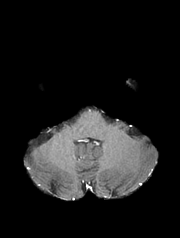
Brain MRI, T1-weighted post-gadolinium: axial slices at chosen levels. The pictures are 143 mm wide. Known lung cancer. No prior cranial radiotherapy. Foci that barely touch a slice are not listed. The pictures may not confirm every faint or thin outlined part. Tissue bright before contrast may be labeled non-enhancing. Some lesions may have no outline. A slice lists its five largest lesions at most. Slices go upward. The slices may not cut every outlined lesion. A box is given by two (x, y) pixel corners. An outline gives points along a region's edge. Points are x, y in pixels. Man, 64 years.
Slice 1: No metastasis recorded here.
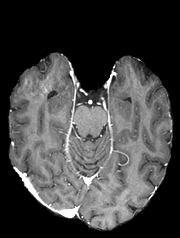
Slice 2: No lesion marked on this slice.
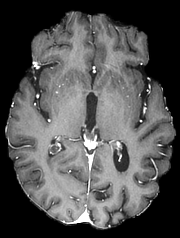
Slice 3: No metastasis is outlined at this level.
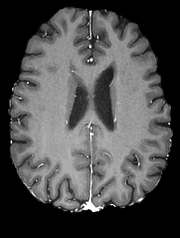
Slice 4: No lesion marked on this slice.
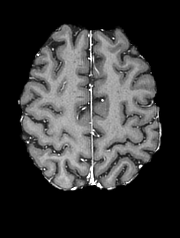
Slice 5: No metastasis recorded here.
{"metastases": "none outlined"}